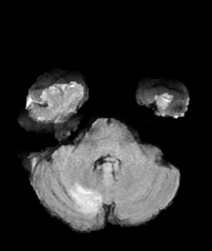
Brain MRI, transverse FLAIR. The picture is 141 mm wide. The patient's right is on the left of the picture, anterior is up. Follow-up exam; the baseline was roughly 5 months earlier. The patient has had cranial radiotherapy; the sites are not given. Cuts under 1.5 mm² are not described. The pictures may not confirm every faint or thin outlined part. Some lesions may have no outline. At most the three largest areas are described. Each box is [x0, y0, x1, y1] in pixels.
{"edema 1": "25 × 18 mm; box [69, 183, 102, 215]"}